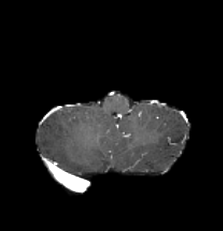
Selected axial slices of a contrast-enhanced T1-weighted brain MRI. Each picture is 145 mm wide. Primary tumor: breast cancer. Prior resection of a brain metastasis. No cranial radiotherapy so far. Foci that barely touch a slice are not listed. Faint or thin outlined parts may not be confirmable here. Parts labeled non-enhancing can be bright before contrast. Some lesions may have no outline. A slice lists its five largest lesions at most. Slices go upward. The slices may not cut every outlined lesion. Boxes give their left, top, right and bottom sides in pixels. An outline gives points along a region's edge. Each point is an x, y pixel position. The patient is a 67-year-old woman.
Slice 1: No metastasis is outlined at this level.
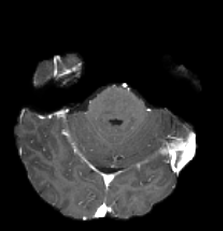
Slice 2: No metastasis recorded here.
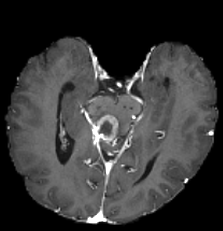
Slice 3: Enhancing lesion in the posterior fossa, near the midline, 20 × 17 mm.
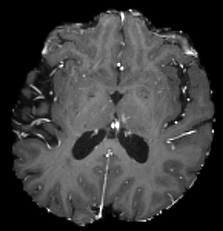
Slice 4: No lesion marked on this slice.
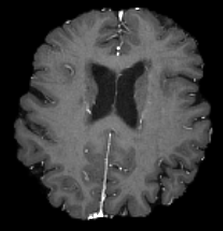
Slice 5: No metastasis recorded here.
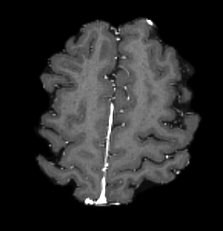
Slice 6: No metastasis is outlined at this level.
- A single metastasis is outlined in the posterior fossa, near the midline: 20 × 17 mm, 2.5 mL.